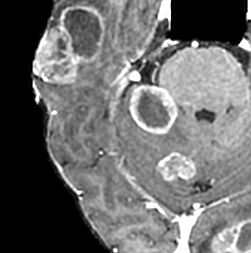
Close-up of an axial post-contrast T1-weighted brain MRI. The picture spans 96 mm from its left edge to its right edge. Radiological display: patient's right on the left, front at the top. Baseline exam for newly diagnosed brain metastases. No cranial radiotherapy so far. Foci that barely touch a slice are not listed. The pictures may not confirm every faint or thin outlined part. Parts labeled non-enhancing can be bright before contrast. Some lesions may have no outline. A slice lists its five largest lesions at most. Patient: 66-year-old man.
- In the right temporal lobe there is a centrally non-enhancing metastasis, 35 × 23 mm. It is partly non-enhancing.
- Near the tentorium on the right there is a ring-enhancing metastasis, 22 × 18 mm. A rim of enhancement surrounds a non-enhancing core.
- In the right posterior fossa there is an enhancing metastasis, 16 × 12 mm. A non-enhancing core lies within it.
- A centrally non-enhancing metastasis in the left parieto-occipital region measures 20 × 14 mm in the part shown. Its center does not enhance.